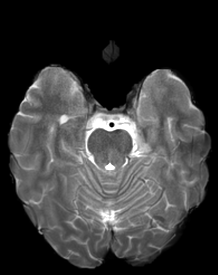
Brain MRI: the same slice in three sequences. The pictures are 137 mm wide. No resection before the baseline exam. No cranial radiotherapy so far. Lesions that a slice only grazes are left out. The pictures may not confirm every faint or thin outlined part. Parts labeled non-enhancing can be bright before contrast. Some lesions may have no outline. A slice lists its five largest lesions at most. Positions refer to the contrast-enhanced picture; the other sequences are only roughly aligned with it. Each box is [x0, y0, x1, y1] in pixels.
T2-weighted image.
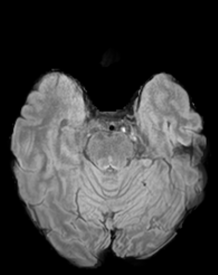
FLAIR image.
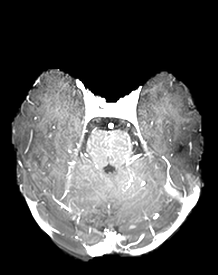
T1-weighted post-gadolinium image.
There is an enhancing nodule in the left cerebellar hemisphere, measuring 5 × 3 mm. There is no edema around it at this level. Location in the picture: box [128, 224, 136, 230].